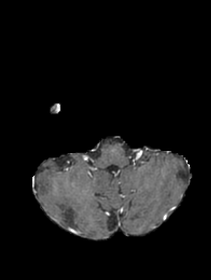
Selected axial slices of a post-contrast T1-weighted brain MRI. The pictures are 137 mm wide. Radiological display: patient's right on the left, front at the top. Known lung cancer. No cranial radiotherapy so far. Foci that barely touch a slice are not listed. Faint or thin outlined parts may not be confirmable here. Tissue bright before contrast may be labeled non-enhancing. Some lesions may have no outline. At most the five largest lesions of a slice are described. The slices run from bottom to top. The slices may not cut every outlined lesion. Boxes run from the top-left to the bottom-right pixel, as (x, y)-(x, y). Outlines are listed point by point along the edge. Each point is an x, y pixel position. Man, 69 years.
Slice 1: No lesion marked on this slice.
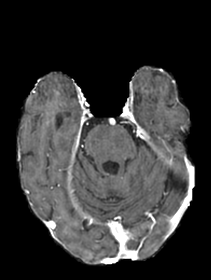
Slice 2: No lesion marked on this slice.
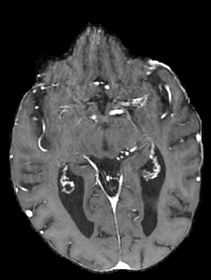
Slice 3: No metastasis recorded here.
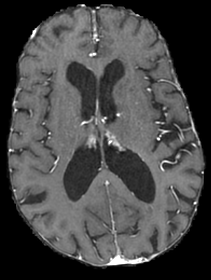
Slice 4: No metastasis is outlined at this level.
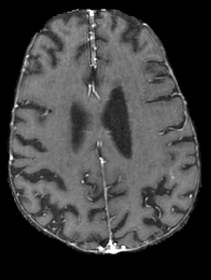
Slice 5: No lesion marked on this slice.
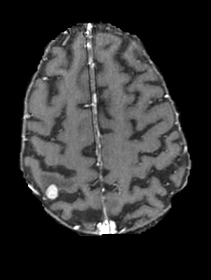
Slice 6: Enhancing metastasis in the right parietal lobe, 12 × 9 mm, box (45, 183)-(58, 201).
- One metastasis of 12 × 9 mm (0.66 mL) lies in the right parietal lobe.